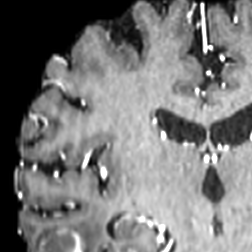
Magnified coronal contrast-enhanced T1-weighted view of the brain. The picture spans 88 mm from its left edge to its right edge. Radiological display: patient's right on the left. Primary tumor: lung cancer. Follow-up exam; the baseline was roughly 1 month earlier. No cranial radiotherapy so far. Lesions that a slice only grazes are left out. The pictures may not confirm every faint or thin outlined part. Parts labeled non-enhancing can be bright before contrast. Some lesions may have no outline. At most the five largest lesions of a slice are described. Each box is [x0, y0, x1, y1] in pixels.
A ring-enhancing metastasis in the right temporal lobe measures 17 × 10 mm in the part shown. It is ring-enhancing. Position: box [37, 229, 83, 251]. There is an enhancing lesion in the right frontal lobe, measuring 8 × 4 mm. Location in the picture: box [53, 74, 73, 89].